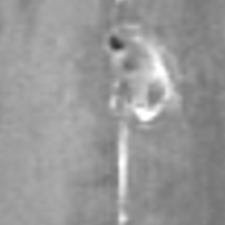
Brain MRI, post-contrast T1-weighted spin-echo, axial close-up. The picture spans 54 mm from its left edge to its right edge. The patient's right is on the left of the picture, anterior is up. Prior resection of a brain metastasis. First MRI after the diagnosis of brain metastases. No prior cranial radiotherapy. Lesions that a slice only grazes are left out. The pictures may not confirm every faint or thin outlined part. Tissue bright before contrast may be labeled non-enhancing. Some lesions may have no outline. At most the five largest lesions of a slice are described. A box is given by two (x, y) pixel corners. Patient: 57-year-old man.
A resection cavity of 24 × 13 mm lies in the left cerebral hemisphere. Position: box (116, 25)-(174, 122). Near the midline there is enhancement along the surgical cavity, 21 × 17 mm in four parts. It barely stands out from the surrounding brain here. Position: largest parts at box (110, 54)-(138, 102) and box (141, 25)-(154, 34) and box (168, 66)-(186, 107). In the paramedian frontal region there is enhancement along the surgical cavity, 4 mm. It is faint on this slice. In the picture: box (110, 28)-(126, 37).